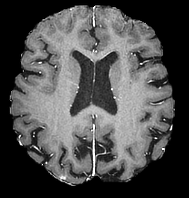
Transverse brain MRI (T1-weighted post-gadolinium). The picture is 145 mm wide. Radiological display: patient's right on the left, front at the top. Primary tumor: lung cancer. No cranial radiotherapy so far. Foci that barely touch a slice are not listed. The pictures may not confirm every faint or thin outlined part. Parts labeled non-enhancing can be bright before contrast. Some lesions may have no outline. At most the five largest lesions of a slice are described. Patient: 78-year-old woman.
- In the right parietal lobe there is a metastasis, 5 × 4 mm.